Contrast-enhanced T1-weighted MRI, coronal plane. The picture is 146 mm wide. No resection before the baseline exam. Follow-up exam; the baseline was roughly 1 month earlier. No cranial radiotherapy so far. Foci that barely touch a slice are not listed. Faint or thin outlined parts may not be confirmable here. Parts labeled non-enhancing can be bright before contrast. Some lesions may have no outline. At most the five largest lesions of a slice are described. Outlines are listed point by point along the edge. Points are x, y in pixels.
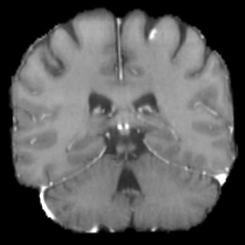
An enhancing metastasis, 8 × 6 mm, lies in the left frontoparietal region. In the picture: outline (154, 28) (158, 29) (156, 39) (149, 40) (149, 33).